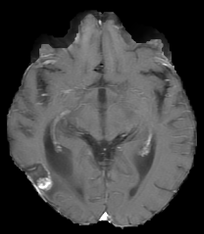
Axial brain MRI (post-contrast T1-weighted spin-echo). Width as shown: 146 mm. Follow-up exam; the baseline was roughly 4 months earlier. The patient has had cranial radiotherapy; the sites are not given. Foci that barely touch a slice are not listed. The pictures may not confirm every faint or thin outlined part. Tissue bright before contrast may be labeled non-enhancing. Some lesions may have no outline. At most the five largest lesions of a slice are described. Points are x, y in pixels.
There is a surgical cavity in the right cerebral hemisphere, 17 × 16 mm on this slice. Position: (36, 171). Enhancing tissue at the cavity margin, 18 × 14 mm in two parts, lies in the right cerebral hemisphere. Location in the picture: parts at (35, 171) and (46, 184).